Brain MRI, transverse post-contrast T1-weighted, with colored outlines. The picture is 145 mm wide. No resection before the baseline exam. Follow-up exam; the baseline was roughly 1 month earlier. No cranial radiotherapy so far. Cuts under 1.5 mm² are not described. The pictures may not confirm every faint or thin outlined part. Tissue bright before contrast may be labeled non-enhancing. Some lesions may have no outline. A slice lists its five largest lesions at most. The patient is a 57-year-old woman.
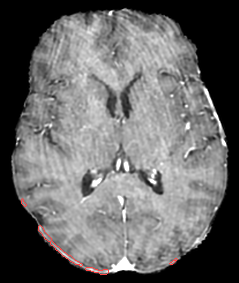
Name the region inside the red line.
There is a poorly enhancing lesion in the right temporoparietal region, measuring 5 mm. A thin, surface-based enhancing metastasis, 50 mm from end to end in two parts, lies over the right parieto-occipital region. A plaque-like enhancing deposit, 3 mm, lies over the left parieto-occipital region. It barely stands out from the surrounding brain here.